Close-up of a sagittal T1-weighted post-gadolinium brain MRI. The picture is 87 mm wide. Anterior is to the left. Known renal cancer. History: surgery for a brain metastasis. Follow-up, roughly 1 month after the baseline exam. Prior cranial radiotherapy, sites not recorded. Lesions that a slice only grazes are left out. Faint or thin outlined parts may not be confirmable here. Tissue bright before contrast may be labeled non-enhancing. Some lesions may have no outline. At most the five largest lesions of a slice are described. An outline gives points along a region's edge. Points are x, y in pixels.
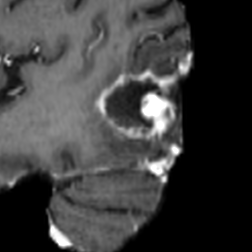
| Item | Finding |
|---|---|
| Cavity | in the right cerebral hemisphere, 20 × 20 mm; outline 125,81 147,81 158,84 159,91 154,89 142,97 140,112 152,122 152,127 146,134 141,134 134,128 119,128 105,112 105,100 114,87 120,86 |
| Lesion 1 | enhancing tissue at the cavity margin in the right cerebral hemisphere, 27 × 25 mm; outline 149,70 156,75 156,83 127,81 120,87 115,87 105,102 105,110 119,127 134,127 141,133 146,133 152,124 140,113 142,95 152,89 168,87 170,94 167,98 174,103 170,121 151,140 129,140 126,136 115,136 115,131 109,127 109,123 99,115 96,103 99,94 121,74 141,74 |